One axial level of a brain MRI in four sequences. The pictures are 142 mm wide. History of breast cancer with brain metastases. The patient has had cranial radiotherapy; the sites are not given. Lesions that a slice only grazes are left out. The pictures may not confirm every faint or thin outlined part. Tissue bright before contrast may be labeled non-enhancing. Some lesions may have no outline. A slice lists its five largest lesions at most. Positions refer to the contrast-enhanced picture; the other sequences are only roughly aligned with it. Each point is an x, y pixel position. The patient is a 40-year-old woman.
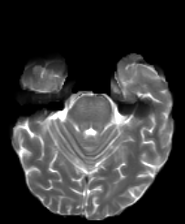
T2-weighted image.
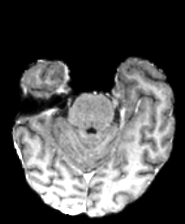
Contrast-enhanced T1-weighted image.
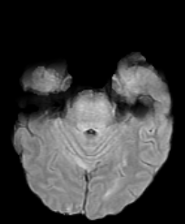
T2 FLAIR image.
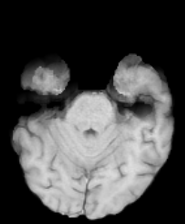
Unenhanced T1-weighted image.
{"lesion 1": "faint lesion in the right cerebellar hemisphere, 15 × 6 mm in three parts; parts at (69, 135) and (73, 133) and (74, 146)", "lesion 2": "metastatic lesion in the posterior fossa, near the midline, 17 × 5 mm in two parts; parts at (81, 133) and (97, 136)", "lesion 3": "poorly enhancing lesion in the left cerebellar hemisphere, 17 × 4 mm; (101, 145)", "lesion 4": "lesion in the left posterior fossa, 4 mm, faint; (106, 124)", "lesion 5": "metastasis on the left, 7 × 4 mm; (114, 100)"}